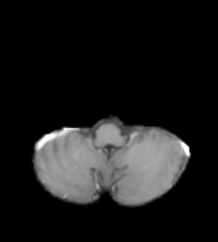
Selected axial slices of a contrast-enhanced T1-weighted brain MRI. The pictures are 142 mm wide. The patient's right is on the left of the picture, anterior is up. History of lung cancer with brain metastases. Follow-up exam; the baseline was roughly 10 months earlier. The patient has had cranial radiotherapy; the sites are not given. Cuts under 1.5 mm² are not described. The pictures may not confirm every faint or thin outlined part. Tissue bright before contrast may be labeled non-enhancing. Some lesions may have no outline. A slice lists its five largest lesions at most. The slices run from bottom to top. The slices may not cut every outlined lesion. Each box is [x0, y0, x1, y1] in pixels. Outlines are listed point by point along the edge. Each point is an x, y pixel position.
Slice 1: Lesion in the right cerebellar hemisphere, 3 mm, box [73, 165, 77, 168].
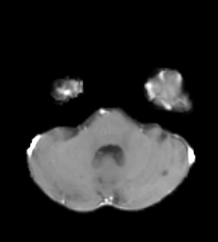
Slice 2: No metastasis is outlined at this level.
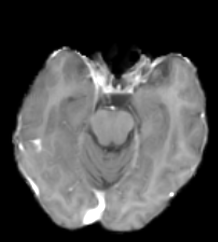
Slice 3: Enhancement along the surgical cavity in the right temporal lobe, 10 × 6 mm, outline 35,139 41,140 40,153 37,153 35,145 32,141; surgical cavity in the right temporal lobe, 9 × 5 mm; outline 41,137 44,139 47,139 47,143 44,145 44,150 41,150.
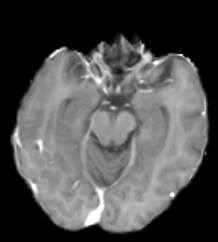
Slice 4: Enhancing tissue at the cavity margin in the right temporal lobe, 10 × 5 mm, outline 38,139 43,140 43,153 40,153 40,148 38,147 36,142.
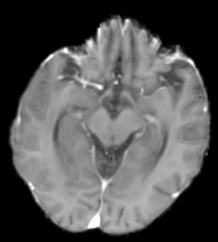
Slice 5: No lesion marked on this slice.
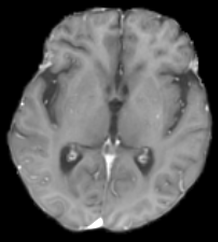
Slice 6: No lesion marked on this slice.
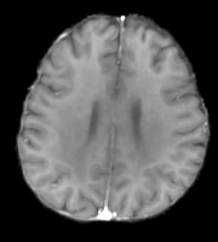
Slice 7: No metastasis is outlined at this level.
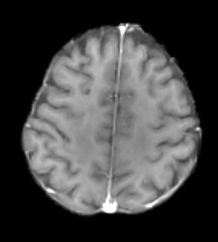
Slice 8: Surgical cavity in the right frontal lobe, 4 mm; box [85, 89, 91, 94].
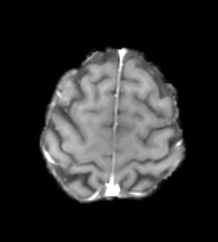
Slice 9: No metastasis recorded here.
A single metastasis is outlined in the right cerebellar hemisphere: 3 mm, 0.01 mL. Surgical cavity in the right temporal lobe, 8 × 5 mm, with 0.19 mL of enhancing tissue at its margin. Surgical cavity in the right frontal lobe, 5 mm, with no outlined tumor touching it. Surgical cavity in the right temporal lobe, 6 × 4 mm, with no outlined tumor touching it.